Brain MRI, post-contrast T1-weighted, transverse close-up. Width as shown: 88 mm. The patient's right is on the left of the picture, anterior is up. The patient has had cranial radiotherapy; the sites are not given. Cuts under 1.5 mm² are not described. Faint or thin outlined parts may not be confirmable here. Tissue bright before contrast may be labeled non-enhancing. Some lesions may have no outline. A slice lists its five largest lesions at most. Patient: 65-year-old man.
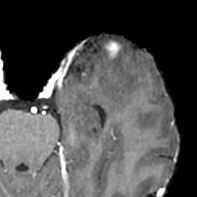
An enhancing metastasis in the left temporal lobe measures 9 × 8 mm.